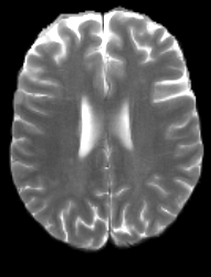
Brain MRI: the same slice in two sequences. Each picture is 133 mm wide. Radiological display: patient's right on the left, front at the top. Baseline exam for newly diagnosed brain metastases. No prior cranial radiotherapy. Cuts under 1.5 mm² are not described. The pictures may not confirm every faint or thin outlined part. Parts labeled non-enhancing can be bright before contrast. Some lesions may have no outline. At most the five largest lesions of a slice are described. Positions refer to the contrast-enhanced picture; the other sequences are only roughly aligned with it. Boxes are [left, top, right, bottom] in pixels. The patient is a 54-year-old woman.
T2-weighted image.
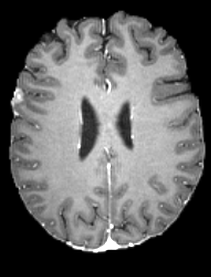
T1-weighted post-gadolinium image.
Findings: An enhancing metastasis in the right frontal region measures 11 × 7 mm. Bright T2/FLAIR signal (edema) of 9 × 4 mm is outlined beside it. Position: box [12, 88, 23, 104].
Impression: Enhancing nodule in the right frontal region.